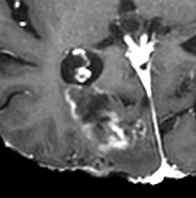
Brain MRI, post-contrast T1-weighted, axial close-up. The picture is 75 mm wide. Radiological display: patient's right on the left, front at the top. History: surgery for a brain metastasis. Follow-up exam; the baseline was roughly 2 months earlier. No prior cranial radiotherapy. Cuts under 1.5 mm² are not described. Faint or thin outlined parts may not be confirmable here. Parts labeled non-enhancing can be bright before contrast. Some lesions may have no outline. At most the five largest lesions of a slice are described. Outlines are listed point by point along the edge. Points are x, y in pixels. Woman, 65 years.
A resection cavity of 33 × 26 mm lies in the right parieto-occipital region. Position: outline 74,88 107,93 112,99 126,103 127,111 136,125 143,127 139,136 134,131 126,136 118,126 119,117 114,112 110,114 109,126 116,134 107,139 106,145 98,147 105,154 108,150 114,151 114,163 110,167 92,167 82,160 75,122 77,105 70,97, leaving out outline 85,125 91,125 91,137 82,134. Enhancing tissue at the cavity margin in the right parieto-occipital region measures 35 × 22 mm in eight parts. Location in the picture: largest parts at outline 65,89 70,91 70,96 77,103 75,110 77,119 73,118 69,106 64,100 and outline 84,124 93,126 91,138 81,133 and outline 111,112 118,114 118,125 132,140 132,145 123,151 110,150 106,154 97,146 104,145 107,137 115,134 108,126.